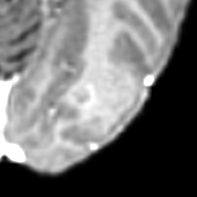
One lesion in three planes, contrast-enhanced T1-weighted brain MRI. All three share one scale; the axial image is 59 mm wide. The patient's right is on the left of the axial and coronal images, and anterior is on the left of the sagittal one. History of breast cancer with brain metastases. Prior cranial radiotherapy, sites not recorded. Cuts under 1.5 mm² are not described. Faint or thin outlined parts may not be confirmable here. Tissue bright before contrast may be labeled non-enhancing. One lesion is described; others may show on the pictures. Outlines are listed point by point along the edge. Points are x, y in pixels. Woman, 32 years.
Axial: 9 × 9 mm, outline (78, 81) (85, 85) (93, 82) (93, 90) (97, 93) (98, 100) (91, 104) (90, 109) (77, 109) (69, 103) (67, 94).
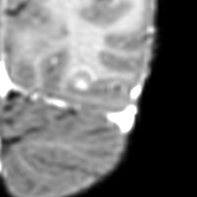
Coronal: 9 × 8 mm, outline (74, 65) (90, 65) (98, 76) (86, 81) (86, 92) (75, 88) (75, 78) (66, 75).
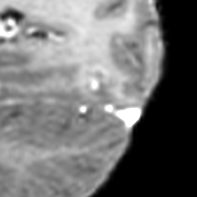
Sagittal: 9 × 8 mm, outline (95, 65) (108, 67) (109, 78) (100, 79) (98, 89) (90, 91) (88, 80) (82, 79) (81, 73) (89, 72) (87, 68).
Findings: The images show an enhancing nodule near the tentorium on the left. Overall size: 9 × 9 mm axially, 8 mm craniocaudally; volume 0.19 mL. The non-enhancing core makes up 16% of its volume.